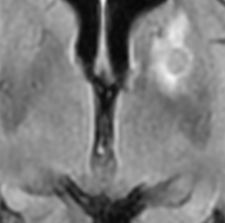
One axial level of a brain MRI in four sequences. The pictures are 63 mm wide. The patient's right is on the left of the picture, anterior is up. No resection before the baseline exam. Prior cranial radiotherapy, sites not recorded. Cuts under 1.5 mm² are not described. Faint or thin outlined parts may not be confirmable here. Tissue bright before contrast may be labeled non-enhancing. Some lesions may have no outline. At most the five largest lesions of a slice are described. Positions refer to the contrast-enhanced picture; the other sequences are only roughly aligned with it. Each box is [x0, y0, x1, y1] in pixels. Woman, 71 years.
T2 FLAIR image.
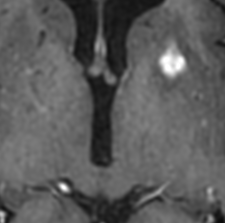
Post-contrast T1-weighted image.
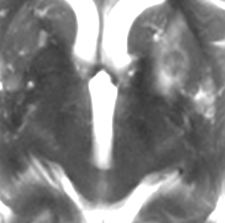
T2-weighted image.
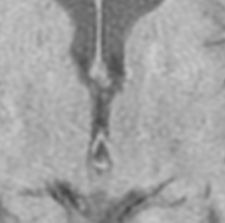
Pre-contrast T1-weighted image.
An enhancing lesion in the left deep gray matter measures 13 × 9 mm. T2/FLAIR-bright signal around it, in keeping with edema, spans 23 × 13 mm. Location in the picture: box [156, 37, 189, 82].